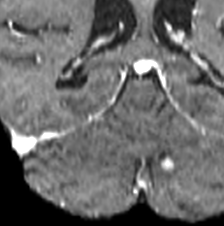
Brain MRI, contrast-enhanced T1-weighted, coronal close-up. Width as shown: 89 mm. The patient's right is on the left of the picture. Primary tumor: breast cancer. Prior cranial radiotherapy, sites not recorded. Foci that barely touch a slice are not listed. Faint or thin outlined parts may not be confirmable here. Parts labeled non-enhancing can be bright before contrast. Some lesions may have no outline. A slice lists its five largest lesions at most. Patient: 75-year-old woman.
An enhancing nodule in the left medial cerebellum measures 10 × 6 mm. It has a non-enhancing center.